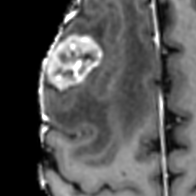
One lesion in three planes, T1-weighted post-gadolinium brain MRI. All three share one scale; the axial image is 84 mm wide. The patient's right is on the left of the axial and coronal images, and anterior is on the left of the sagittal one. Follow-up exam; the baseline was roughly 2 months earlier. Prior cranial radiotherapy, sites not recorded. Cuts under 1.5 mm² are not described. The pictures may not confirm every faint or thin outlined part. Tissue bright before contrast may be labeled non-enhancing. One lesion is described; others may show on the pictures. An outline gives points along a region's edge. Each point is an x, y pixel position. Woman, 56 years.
Axial: 39 × 23 mm, outline (62, 27) (60, 42) (70, 34) (89, 35) (101, 46) (103, 59) (99, 68) (81, 84) (62, 91) (50, 86) (45, 78) (43, 112) (39, 96) (42, 64).
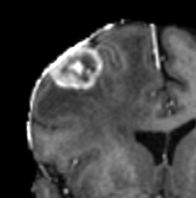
Coronal: 49 × 22 mm, outline (97, 30) (99, 35) (93, 38) (89, 46) (95, 53) (99, 54) (103, 64) (103, 71) (96, 81) (96, 84) (91, 89) (60, 89) (47, 74) (42, 79) (37, 88) (29, 121) (29, 101) (35, 83) (42, 77) (45, 66) (54, 62) (70, 47) (85, 40).
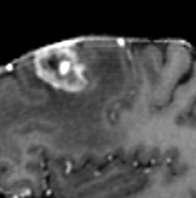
Sagittal: 40 × 25 mm, outline (83, 35) (115, 37) (115, 40) (80, 41) (75, 44) (73, 48) (79, 62) (85, 65) (84, 75) (88, 80) (84, 90) (79, 94) (68, 94) (66, 91) (54, 89) (45, 81) (38, 79) (34, 70) (34, 59) (24, 56) (31, 50) (40, 50) (42, 47) (54, 45) (56, 42) (72, 40) (74, 37).
Findings: The images show an enhancing metastasis in the right frontal lobe. Overall size: 39 × 23 mm axially, 39 mm craniocaudally; volume 7.5 mL. About 18% of the lesion does not enhance.